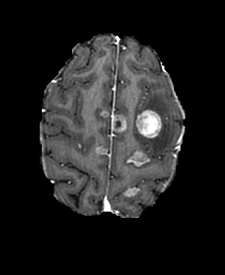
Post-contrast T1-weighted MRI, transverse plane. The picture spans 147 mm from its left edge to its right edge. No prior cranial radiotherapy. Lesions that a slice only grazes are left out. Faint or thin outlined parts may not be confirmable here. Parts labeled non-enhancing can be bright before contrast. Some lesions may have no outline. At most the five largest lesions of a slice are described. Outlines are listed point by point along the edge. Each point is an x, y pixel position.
Findings: This slice shows seven metastases. An enhancing metastasis in the right frontal lobe measures 9 × 8 mm. In the picture: outline 101,145 108,149 108,153 106,156 96,156 95,149. There is an enhancing metastasis in the left frontal lobe, measuring 12 × 11 mm. It has a non-enhancing center. In the picture: outline 116,115 123,115 126,117 128,127 123,133 116,133 113,130 113,118. A metastasis, 12 × 7 mm, lies in the left frontoparietal region. In the picture: outline 135,187 141,189 135,197 127,198 123,195 128,188. There is a metastasis in the left frontal lobe, measuring 14 × 11 mm. Position: outline 136,150 144,152 149,159 148,163 146,163 141,167 136,167 132,163 128,163 128,159. A metastasis in the left frontal lobe measures 20 × 18 mm. Position: outline 147,109 158,113 162,121 160,133 154,139 142,136 135,125 138,115.
Impression: Multiple brain metastases.